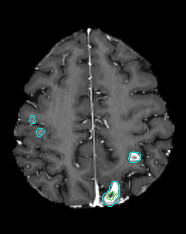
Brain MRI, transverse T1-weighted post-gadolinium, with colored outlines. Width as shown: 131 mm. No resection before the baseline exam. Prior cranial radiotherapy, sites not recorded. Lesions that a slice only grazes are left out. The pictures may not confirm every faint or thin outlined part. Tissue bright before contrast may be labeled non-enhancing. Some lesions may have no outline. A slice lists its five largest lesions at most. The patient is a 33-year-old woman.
Cyan: tumor; green: non-enhancing core.
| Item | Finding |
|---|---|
| Lesions on this slice | 4 |
| Lesion 1 | enhancing metastasis in the right frontal lobe, 5 × 4 mm |
| Lesion 2 | metastasis in the right frontoparietal region, 6 × 5 mm |
| Lesion 3 | enhancing lesion in the left parieto-occipital region, 18 × 11 mm, non-enhancing center |
| Lesion 4 | enhancing nodule in the left parietal lobe, 9 × 8 mm |